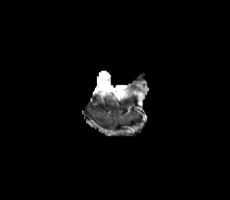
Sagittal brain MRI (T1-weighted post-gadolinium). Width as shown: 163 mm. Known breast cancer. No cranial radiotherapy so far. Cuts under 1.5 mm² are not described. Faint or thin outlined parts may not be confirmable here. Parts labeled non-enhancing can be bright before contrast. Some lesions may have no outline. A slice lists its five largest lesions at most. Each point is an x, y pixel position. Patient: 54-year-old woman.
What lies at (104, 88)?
A sheet-like enhancing lesion, 39 × 31 mm, lies over the right cerebral hemisphere.
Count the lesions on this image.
One: 39 × 31 mm over the right cerebral hemisphere.
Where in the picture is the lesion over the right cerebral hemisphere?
(104, 88).